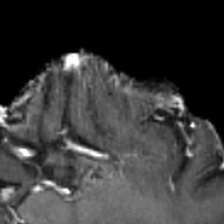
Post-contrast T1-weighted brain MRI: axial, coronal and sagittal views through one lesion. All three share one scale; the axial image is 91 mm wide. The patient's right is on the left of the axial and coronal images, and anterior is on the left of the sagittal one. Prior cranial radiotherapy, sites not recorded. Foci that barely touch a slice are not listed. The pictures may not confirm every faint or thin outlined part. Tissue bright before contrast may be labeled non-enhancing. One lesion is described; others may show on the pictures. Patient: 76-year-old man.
Axial: 9 × 7 mm.
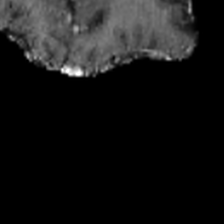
Coronal: 10 × 4 mm.
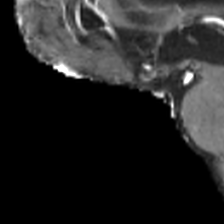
Sagittal: 13 × 4 mm.
Findings: There is an enhancing nodule in the paramedian frontal region. Overall size: 9 × 7 mm axially, 8 mm craniocaudally; volume 0.18 mL.